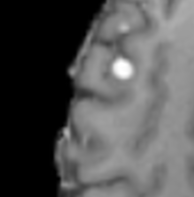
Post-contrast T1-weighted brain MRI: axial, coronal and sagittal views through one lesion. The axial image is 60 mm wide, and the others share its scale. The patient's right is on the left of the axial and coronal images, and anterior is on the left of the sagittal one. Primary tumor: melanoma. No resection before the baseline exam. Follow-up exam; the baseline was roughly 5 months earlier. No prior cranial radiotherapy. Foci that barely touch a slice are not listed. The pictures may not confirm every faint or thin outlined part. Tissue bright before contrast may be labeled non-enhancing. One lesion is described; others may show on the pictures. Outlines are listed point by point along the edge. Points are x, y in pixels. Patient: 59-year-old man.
Axial: 8 × 7 mm, outline (120, 56) (136, 66) (131, 79) (116, 79) (110, 72).
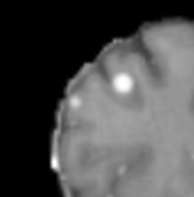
Coronal: 8 × 8 mm, outline (117, 72) (128, 72) (136, 80) (136, 87) (129, 95) (116, 95) (113, 92) (110, 82).
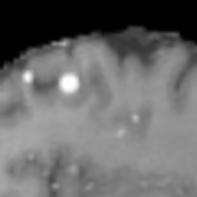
Sagittal: 8 × 8 mm, outline (64, 72) (79, 75) (81, 88) (78, 93) (64, 95) (59, 92) (58, 78).
The images show an enhancing metastasis in the right frontal lobe. Overall size: 8 × 7 mm axially, 7 mm craniocaudally; volume 0.20 mL.